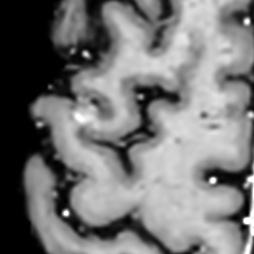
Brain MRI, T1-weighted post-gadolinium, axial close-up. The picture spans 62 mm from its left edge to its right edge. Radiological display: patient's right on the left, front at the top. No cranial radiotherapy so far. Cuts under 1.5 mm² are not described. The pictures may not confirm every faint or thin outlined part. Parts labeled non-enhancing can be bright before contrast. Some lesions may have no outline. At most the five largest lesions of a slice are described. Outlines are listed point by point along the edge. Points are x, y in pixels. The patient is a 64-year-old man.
In the right frontal lobe there is an enhancing nodule, 7 × 5 mm. Location in the picture: outline (83, 105) (98, 107) (93, 121) (87, 126) (81, 126) (70, 115).